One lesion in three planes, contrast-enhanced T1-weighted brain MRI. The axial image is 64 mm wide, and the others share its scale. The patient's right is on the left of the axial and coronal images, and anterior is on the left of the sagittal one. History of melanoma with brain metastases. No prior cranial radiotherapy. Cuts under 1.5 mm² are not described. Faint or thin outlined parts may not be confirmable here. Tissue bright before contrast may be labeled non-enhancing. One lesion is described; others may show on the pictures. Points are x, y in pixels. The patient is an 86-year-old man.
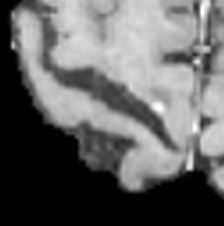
Axial: 5 × 4 mm, (157, 106).
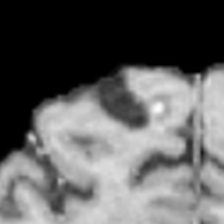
Coronal: 5 × 4 mm, faint, (157, 108).
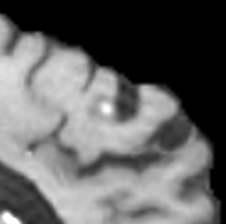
Sagittal: 5 × 4 mm, (107, 108).
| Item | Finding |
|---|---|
| Lesion | enhancing metastasis in the right frontoparietal region |
| Size | 5 × 4 mm axial, 4 mm high, 0.04 mL |